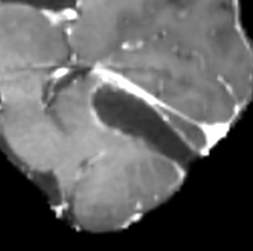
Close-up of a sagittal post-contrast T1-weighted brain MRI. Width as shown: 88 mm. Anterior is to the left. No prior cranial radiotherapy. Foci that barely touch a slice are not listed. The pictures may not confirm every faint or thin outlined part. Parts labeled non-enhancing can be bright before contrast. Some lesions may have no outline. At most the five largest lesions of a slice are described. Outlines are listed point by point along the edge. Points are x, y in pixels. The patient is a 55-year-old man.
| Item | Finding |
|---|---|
| Cavity | in the right cerebellar hemisphere, 44 × 21 mm; outline 101,79 134,86 169,113 184,136 203,147 186,163 190,169 176,172 141,141 97,130 83,100 |